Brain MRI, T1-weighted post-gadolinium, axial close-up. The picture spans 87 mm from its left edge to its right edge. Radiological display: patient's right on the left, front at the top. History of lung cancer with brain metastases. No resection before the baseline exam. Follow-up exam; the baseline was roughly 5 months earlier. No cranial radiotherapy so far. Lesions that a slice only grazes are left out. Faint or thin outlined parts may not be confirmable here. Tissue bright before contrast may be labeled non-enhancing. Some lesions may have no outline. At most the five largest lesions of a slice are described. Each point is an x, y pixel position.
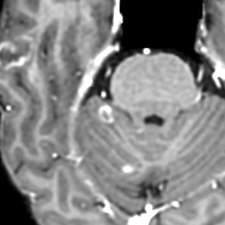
{"lesion 1": "enhancing lesion in the right temporal lobe, 16 × 13 mm in the part shown, rim-enhancing; (12, 54)", "lesion 2": "metastasis near the tentorium on the right, 8 × 6 mm, with a part labeled non-enhancing; (104, 113)", "lesion 3": "enhancing metastasis in the right medial cerebellum, 5 × 4 mm; (127, 169)"}